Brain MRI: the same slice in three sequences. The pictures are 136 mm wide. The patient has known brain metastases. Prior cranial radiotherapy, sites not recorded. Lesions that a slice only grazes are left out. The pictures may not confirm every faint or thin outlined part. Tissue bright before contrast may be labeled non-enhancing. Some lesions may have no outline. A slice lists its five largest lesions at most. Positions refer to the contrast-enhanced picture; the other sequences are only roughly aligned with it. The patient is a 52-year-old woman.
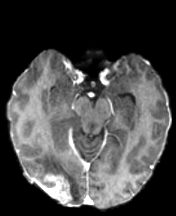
Contrast-enhanced T1-weighted image.
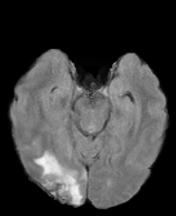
FLAIR image.
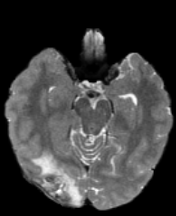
T2-weighted image.
- Postoperative cavity near the tentorium on the right, 26 × 18 mm. T2/FLAIR-bright signal of 49 × 21 mm, edema or treatment change, borders it.
- Enhancement along the surgical cavity, 28 mm from end to end in two parts, lies over the right cerebral hemisphere. The bright signal around the cavity reaches it.